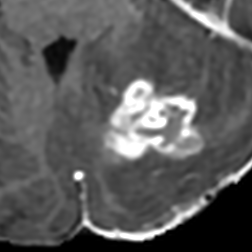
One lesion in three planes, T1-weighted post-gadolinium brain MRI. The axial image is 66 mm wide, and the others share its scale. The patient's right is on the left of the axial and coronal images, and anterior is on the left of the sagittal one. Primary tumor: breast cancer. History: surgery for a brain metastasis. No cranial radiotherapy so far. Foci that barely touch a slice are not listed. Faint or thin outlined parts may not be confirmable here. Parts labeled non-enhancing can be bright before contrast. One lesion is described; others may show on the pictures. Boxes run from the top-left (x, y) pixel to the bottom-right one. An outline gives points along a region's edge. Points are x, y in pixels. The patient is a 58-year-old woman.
Axial: 26 × 24 mm, box (103, 79) to (199, 160).
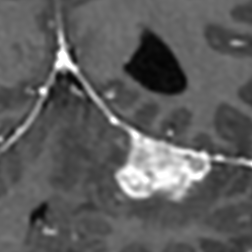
Coronal: 20 × 14 mm, box (117, 149) to (194, 200).
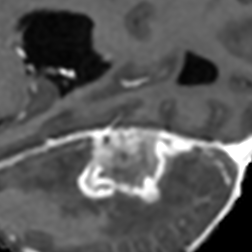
Sagittal: 32 × 18 mm in two parts, parts at outline 176,146 194,148 174,159 160,184 160,199 152,205 125,195 87,198 79,190 79,173 97,150 96,165 99,168 110,173 119,186 137,187 142,184 141,177 145,173 154,172 and box (173, 133) to (185, 139).
There is enhancement along the surgical cavity in the left cerebellar hemisphere. It extends over 26 mm in the axial plane and 22 mm in height; volume 3.2 mL.